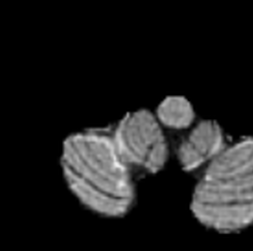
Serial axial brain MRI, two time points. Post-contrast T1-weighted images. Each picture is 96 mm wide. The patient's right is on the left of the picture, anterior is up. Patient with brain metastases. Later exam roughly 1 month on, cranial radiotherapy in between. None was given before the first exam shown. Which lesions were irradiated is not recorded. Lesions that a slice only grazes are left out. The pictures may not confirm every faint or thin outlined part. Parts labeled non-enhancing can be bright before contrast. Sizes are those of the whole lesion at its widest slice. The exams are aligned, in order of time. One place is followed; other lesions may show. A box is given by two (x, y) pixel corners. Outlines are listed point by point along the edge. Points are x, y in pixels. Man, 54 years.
First exam: 4 mm across, 0.01 mL, box (119, 180)-(123, 189).
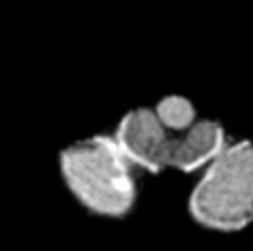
Second exam: 31 mm across, 0.84 mL, outline (123, 119) (127, 120) (127, 130) (123, 133) (123, 141) (131, 151) (158, 166) (158, 173) (153, 173) (146, 168) (141, 168) (127, 157) (120, 156) (125, 172) (123, 176) (133, 182) (129, 188) (128, 199) (124, 199) (110, 183) (110, 179) (119, 177) (119, 173) (114, 167) (114, 162) (108, 159) (108, 151) (98, 147) (95, 142) (96, 138) (102, 138) (114, 145) (116, 131).
Findings: A sheet-like enhancing lesion over the right cerebellar hemisphere is followed. On the second exam, it is larger: 31 mm, previously 4 mm (volume 0.01 to 0.84 mL).
Impression: Larger lesion over the right cerebellar hemisphere.